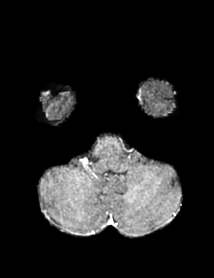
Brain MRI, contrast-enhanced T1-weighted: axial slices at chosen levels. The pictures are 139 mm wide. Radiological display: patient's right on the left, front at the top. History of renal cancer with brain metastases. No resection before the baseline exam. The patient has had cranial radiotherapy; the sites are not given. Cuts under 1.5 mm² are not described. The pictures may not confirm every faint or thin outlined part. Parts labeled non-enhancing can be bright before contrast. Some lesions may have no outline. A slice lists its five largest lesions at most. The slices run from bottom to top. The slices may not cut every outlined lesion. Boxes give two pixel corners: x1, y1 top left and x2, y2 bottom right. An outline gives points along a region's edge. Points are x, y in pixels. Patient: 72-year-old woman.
Slice 1: No metastasis is outlined at this level.
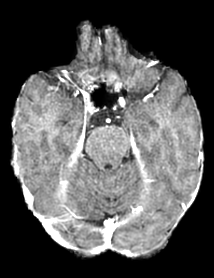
Slice 2: No lesion marked on this slice.
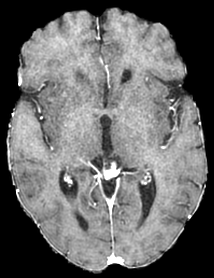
Slice 3: No lesion marked on this slice.
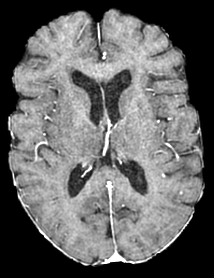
Slice 4: Enhancing nodule in the left temporoparietal region, 3 mm, box x1=180 y1=191 x2=182 y2=195.
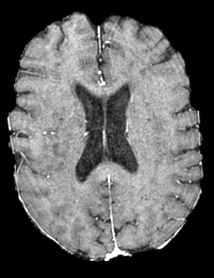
Slice 5: No metastasis recorded here.
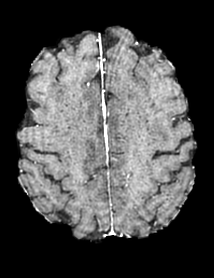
Slice 6: No metastasis is outlined at this level.
A single metastasis is outlined in the left temporoparietal region: 3 mm, 0.009 mL.